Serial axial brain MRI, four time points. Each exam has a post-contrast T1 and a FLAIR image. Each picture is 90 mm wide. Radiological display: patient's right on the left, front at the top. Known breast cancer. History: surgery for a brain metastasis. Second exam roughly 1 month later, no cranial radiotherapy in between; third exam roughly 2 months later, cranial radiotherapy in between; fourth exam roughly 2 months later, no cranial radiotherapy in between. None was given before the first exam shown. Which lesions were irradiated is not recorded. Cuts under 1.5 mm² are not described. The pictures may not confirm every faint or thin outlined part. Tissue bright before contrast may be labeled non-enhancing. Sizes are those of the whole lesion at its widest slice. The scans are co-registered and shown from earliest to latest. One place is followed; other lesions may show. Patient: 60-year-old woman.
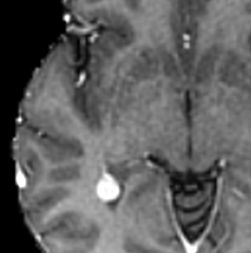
First exam: 10 × 9 mm, 0.37 mL.
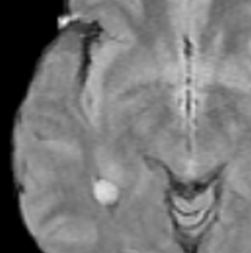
First exam, FLAIR: edema 6 × 2 mm at this level, 0.14 mL in all.
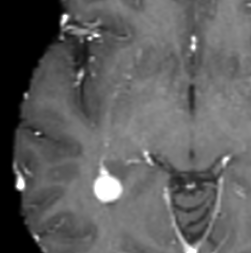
Second exam: 13 × 11 mm, 0.62 mL.
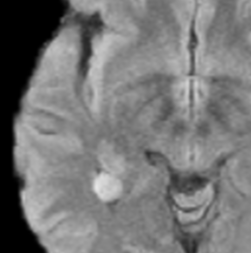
Second exam, FLAIR: edema 7 × 3 mm at this level, 0.13 mL in all.
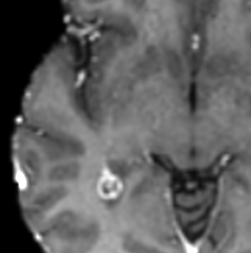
Third exam: 11 × 9 mm, 0.30 mL.
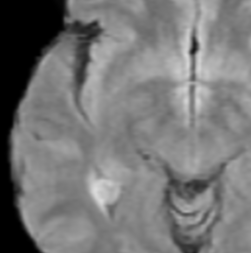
Third exam, FLAIR: edema 16 × 5 mm at this level, 0.34 mL in all.
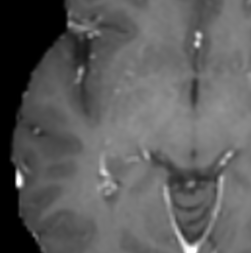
Fourth exam: 8 × 7 mm, 0.08 mL, faint.
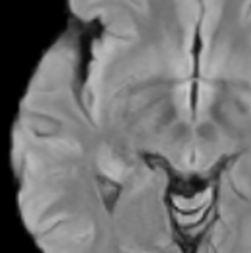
Fourth exam, FLAIR: no edema outlined at this level.
The images follow a metastasis in the right cerebral hemisphere. On the second exam, it increased from 10 to 13 mm. On the third exam, it measures 11 mm against 13 mm before (volume 0.62 to 0.30 mL). On the fourth exam, it decreased from 11 to 8 mm (volume 0.30 to 0.08 mL).